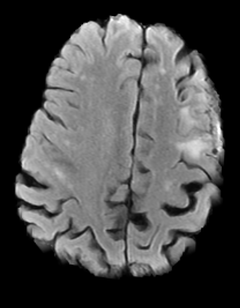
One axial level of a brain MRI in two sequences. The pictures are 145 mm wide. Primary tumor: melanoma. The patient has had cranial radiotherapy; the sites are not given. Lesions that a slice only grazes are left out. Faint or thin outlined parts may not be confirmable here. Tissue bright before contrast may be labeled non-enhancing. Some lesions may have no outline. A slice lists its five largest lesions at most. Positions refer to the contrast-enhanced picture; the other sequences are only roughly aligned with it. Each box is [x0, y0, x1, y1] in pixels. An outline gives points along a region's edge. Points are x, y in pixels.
FLAIR image.
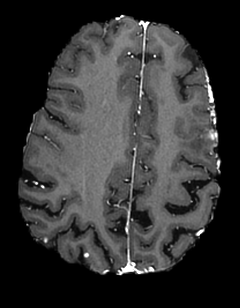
T1-weighted post-gadolinium image.
{"lesion 1": "enhancing metastasis in the right parietal lobe, 4 mm; box [44, 237, 48, 243]", "lesion 2": "enhancing lesion in the right parietal lobe, 5 × 4 mm, no edema outlined; outline 84,251 89,252 90,257 85,258 82,255", "lesion 3": "ring-enhancing metastasis at the surface of the right frontal region, 9 × 5 mm, rim-enhancing; outline 115,13 121,15 125,15 125,17 121,18 118,21 112,21 111,16", "lesion 4": "enhancing tissue at the cavity margin in the left frontal lobe, 7 × 5 mm, edema 21 × 14 mm; outline 211,129 214,130 213,132 216,135 215,140 211,140 208,137"}